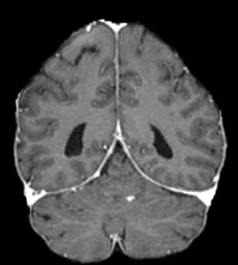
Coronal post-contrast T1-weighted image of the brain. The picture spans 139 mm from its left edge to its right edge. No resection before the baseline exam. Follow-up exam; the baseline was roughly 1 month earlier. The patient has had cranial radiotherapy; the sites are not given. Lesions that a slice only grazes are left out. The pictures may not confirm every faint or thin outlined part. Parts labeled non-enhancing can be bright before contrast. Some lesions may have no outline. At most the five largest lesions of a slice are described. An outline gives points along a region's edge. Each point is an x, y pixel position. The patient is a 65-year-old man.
- A resection cavity of 5 × 4 mm lies in the left medial cerebellum. Position: outline 132,201 134,201 134,207 128,208 128,204.
- There is enhancement along the surgical cavity in the left medial cerebellum, measuring 7 × 6 mm. Position: outline 129,193 133,196 136,196 136,199 128,204 125,197.